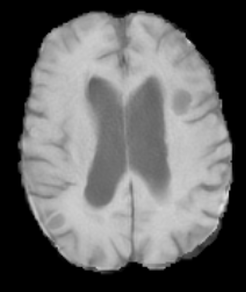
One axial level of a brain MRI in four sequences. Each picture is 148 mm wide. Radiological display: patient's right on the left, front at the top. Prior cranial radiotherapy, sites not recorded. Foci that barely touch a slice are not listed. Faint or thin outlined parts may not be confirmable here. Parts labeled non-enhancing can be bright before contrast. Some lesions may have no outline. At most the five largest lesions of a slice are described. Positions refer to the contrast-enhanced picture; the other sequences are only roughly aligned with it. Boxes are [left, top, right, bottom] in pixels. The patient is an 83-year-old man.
Pre-contrast T1-weighted image.
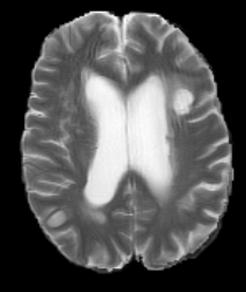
T2-weighted image.
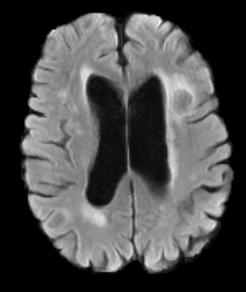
T2 FLAIR image.
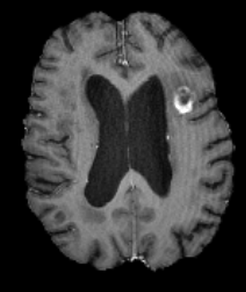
Post-contrast T1-weighted image.
There is a surgical cavity in the right parietal lobe, 13 × 8 mm on this slice. Position: box [46, 210, 66, 227]. In the left frontal lobe there is a metastatic lesion, 17 × 14 mm. It is ring-enhancing. T2/FLAIR-bright signal around it, in keeping with edema, spans 31 × 22 mm. Position: box [172, 86, 195, 114].